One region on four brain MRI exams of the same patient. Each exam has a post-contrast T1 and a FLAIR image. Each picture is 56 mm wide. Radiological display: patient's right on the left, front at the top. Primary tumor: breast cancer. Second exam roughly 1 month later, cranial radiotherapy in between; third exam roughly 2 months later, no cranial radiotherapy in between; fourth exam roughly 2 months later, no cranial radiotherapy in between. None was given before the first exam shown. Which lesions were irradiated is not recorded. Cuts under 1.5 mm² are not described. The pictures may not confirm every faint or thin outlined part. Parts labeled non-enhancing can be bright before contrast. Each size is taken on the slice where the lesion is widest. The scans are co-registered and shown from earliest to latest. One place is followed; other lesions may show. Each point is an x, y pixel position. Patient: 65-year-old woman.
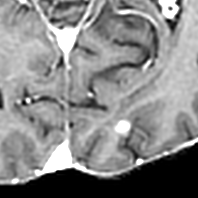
First exam: 6 × 5 mm, 0.06 mL, (123, 127).
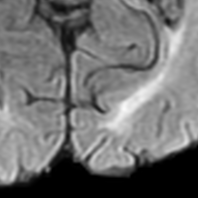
First exam, FLAIR: edema 23 × 7 mm at this level, 2.0 mL in all.
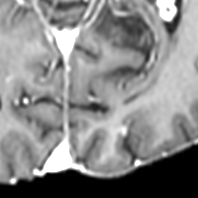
Second exam: 5 mm, 0.04 mL, (122, 127).
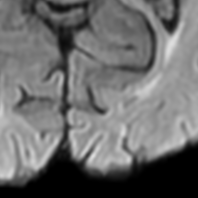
Second exam, FLAIR image.
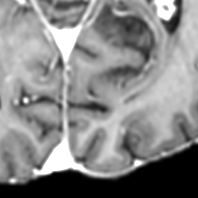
Third exam: 2 mm, 0.007 mL, faint, (122, 128).
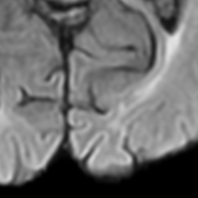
Third exam, FLAIR image.
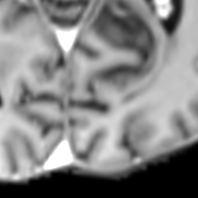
Fourth exam: no lesion outlined at this place.
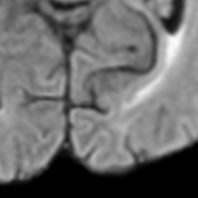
Fourth exam, FLAIR image.
Target: a lesion in the left occipital lobe. On the second exam, it measures 5 mm, previously 6 mm (volume 0.06 to 0.04 mL). On the third exam, it is smaller: 2 mm, previously 5 mm. On the fourth exam, it has no outline now; it measured 2 mm.